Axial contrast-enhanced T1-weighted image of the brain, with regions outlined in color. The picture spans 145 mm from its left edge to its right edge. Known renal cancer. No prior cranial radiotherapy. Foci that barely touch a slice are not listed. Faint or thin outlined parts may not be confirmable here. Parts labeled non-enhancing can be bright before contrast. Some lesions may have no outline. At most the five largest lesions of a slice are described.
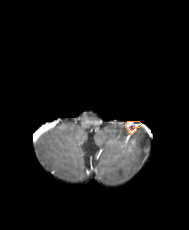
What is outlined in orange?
There is a metastatic lesion in the left cerebellar hemisphere, measuring 12 × 10 mm. It is partly non-enhancing.
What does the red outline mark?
The non-enhancing core, 3 mm.